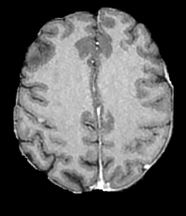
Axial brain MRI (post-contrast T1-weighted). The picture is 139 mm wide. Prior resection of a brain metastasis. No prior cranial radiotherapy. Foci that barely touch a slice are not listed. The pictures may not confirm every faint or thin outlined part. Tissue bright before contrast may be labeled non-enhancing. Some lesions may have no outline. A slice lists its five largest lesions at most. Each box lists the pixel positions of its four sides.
- In the right frontoparietal region there is an enhancing metastasis, 5 mm. Position: box left=38, top=118, right=44, bottom=122.